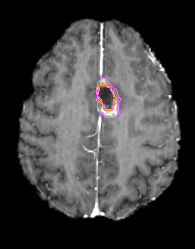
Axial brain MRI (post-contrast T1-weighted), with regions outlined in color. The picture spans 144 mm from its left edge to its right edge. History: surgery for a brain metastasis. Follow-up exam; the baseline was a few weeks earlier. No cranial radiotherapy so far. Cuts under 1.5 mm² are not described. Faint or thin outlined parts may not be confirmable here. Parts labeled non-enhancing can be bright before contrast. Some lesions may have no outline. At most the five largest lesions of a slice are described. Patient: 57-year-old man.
Magenta: tumor; orange: surgical cavity.
- A resection cavity of 21 × 12 mm lies in the left frontal lobe.
- Enhancing tissue at the cavity margin in the left cerebral hemisphere measures 30 mm long and up to 6 mm thick.